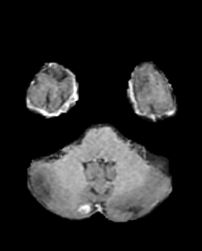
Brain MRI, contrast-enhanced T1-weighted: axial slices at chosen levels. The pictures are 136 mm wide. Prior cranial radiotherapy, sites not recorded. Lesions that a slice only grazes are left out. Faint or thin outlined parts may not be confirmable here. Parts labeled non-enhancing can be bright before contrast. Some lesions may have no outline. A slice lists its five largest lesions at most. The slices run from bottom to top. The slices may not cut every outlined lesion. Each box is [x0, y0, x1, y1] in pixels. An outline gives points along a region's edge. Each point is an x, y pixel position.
Slice 1: Enhancing metastasis in the right cerebellar hemisphere, 12 × 9 mm, box [77, 202, 92, 215].
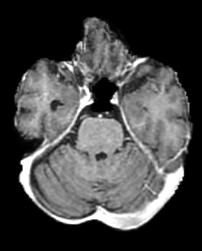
Slice 2: No metastasis recorded here.
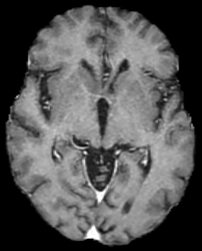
Slice 3: No lesion marked on this slice.
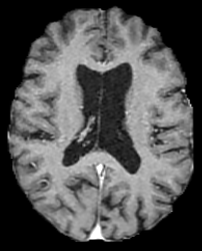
Slice 4: No metastasis is outlined at this level.
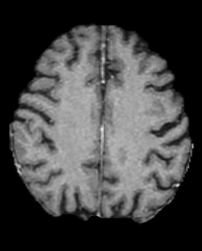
Slice 5: No lesion marked on this slice.
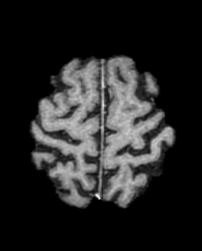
Slice 6: No metastasis recorded here.
A single metastasis is outlined in the right cerebellar hemisphere: 12 × 9 mm, 0.46 mL.